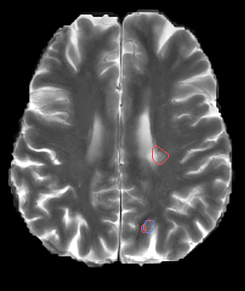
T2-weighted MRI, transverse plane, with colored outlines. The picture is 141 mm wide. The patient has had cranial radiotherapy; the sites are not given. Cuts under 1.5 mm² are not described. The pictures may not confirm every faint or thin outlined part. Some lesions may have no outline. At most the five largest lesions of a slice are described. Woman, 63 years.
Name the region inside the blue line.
A lesion in the left parietal lobe measures 7 × 6 mm.
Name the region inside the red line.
T2-bright signal (edema or treatment change), covering 0.6 cm² of this slice.